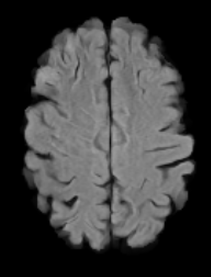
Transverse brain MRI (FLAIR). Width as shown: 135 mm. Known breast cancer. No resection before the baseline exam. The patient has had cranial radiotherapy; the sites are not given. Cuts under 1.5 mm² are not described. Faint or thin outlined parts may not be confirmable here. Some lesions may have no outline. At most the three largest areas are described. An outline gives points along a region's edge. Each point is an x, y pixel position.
- Bright signal of 12 × 10 mm, edema or treatment change, lies around a 7 × 5 mm lesion in the right frontal lobe. Extent of the bright signal: outline (48, 69) (55, 72) (56, 75) (55, 80) (50, 82) (51, 77) (49, 75) (48, 75) (45, 78) (45, 80) (38, 80) (38, 74) (42, 70).